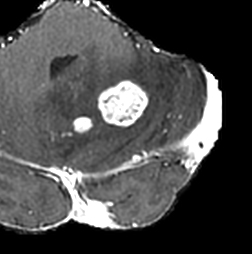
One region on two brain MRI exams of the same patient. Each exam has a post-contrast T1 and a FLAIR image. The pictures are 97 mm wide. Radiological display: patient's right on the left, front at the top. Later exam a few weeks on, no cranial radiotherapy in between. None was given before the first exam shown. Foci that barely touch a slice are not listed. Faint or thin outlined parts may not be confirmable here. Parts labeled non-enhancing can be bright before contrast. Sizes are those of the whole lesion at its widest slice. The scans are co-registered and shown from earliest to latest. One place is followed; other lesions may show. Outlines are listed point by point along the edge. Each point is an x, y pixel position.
First exam: 21 × 18 mm, 3.4 mL in two parts, parts at outline (124, 78) (150, 95) (150, 105) (134, 126) (115, 128) (104, 124) (95, 98) and outline (78, 116) (88, 116) (94, 127) (87, 133) (78, 134) (74, 132) (72, 121).
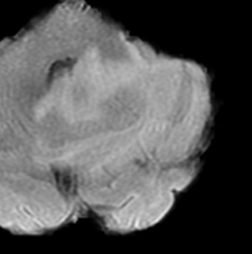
First exam, FLAIR: edema 52 × 36 mm at this level.
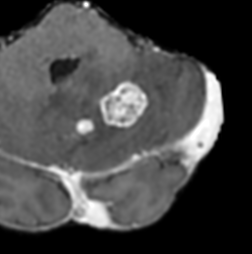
Second exam: 21 × 19 mm, 3.2 mL in two parts, parts at outline (124, 79) (145, 89) (151, 104) (132, 127) (106, 125) (96, 100) and outline (78, 118) (92, 118) (96, 122) (96, 130) (91, 134) (78, 134) (76, 130).
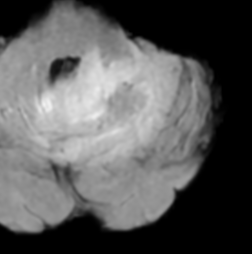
Second exam, FLAIR: edema 62 × 42 mm at this level.
{"lesion": "lesion in the left cerebellar hemisphere", "second exam": "has a volume of 3.2 mL, previously 3.4 mL"}